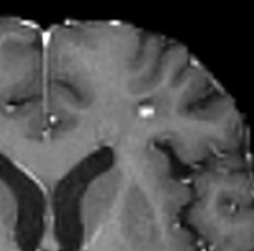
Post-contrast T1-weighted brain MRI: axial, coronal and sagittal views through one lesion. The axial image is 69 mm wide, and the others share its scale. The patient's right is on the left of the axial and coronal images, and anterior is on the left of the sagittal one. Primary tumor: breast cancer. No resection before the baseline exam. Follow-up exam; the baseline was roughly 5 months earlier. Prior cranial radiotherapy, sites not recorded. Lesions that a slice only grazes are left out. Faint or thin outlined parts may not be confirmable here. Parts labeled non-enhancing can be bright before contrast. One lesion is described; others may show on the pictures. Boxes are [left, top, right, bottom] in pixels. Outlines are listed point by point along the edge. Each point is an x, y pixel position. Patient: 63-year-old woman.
Axial: 5 mm, box [138, 105, 154, 118].
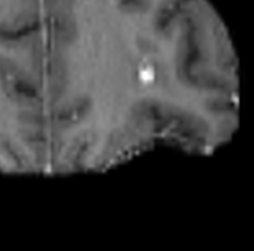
Coronal: 7 × 6 mm, outline 142,60 154,62 154,83 151,85 139,84 138,64.
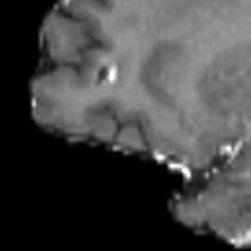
Sagittal: 8 × 6 mm, outline 105,58 118,62 118,83 115,85 103,84 105,69 102,61.
- The images show an enhancing metastasis in the left frontal lobe.
- Overall size: 5 mm axially, 7 mm craniocaudally; volume 0.08 mL.